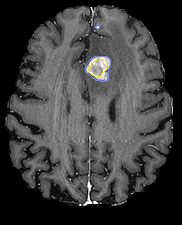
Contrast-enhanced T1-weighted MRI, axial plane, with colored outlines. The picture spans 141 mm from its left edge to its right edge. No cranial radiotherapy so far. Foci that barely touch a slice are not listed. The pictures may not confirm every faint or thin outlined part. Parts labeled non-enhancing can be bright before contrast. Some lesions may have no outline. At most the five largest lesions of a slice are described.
Blue: tumor; yellow: part labeled non-enhancing.
Findings: Two metastases lie at this level. There is a lesion in the left cerebral hemisphere, measuring 21 × 21 mm. It has a part labeled non-enhancing. In the paramedian frontal region there is an enhancing metastasis, 3 mm.